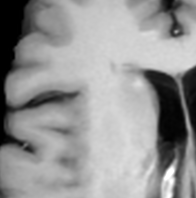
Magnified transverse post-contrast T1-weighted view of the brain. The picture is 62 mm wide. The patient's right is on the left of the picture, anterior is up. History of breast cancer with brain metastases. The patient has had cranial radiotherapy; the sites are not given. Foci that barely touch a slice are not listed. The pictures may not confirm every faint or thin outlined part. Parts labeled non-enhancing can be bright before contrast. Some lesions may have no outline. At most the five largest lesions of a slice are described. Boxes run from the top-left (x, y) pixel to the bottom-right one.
- A lesion, 3 mm, lies in the right cerebral hemisphere. It barely stands out from the surrounding brain here. Location in the picture: box (135, 79) to (142, 86).